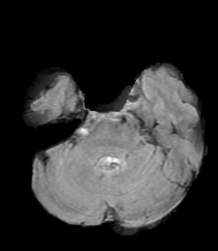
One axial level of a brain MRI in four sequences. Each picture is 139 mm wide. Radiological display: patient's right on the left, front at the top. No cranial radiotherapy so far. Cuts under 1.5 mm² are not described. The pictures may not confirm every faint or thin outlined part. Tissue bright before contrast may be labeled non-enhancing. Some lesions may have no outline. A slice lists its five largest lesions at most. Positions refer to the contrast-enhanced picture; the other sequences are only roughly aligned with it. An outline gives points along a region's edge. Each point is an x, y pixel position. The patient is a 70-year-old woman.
FLAIR image.
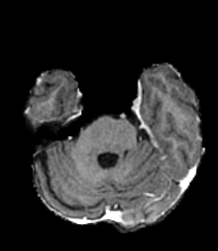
Post-contrast T1-weighted image.
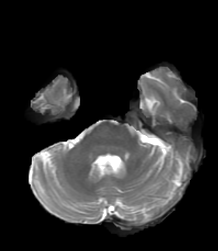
T2-weighted image.
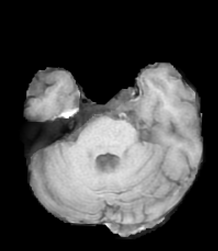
Unenhanced T1-weighted image.
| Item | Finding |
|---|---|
| Lesion 1 | sheet-like enhancing lesion over the left temporal region, 23 mm long and up to 5 mm thick; outline 140,81 142,88 141,90 142,92 142,102 141,103 141,107 139,110 139,117 137,117 136,113 132,110 132,106 134,104 134,100 138,96 137,93 138,92 138,82 |